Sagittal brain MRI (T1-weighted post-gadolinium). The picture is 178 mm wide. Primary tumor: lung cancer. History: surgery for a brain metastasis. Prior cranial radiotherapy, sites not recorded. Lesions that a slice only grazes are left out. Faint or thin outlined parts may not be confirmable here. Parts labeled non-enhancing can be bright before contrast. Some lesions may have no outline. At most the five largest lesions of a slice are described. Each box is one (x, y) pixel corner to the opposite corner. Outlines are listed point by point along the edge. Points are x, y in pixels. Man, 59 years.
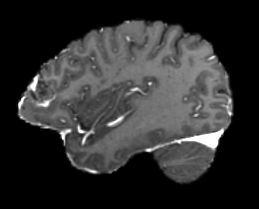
Postoperative cavity in the right frontal lobe, 17 × 16 mm. Position: box (30, 80) to (55, 103). Enhancing tissue at the cavity margin in the right frontal lobe measures 16 mm long and up to 4 mm thick. In the picture: outline 55,95 55,100 53,100 51,102 51,104 49,105 48,108 36,107 34,104 34,101 39,101 40,103 45,103 47,102 45,100 47,100.